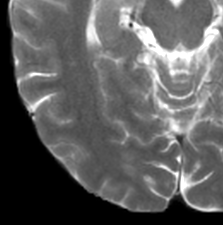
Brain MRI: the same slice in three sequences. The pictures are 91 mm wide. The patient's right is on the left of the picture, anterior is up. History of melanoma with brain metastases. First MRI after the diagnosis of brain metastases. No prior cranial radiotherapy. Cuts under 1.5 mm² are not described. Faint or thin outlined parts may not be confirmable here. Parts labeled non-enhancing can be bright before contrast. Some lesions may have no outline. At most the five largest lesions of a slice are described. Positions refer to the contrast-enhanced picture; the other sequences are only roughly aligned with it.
T2-weighted image.
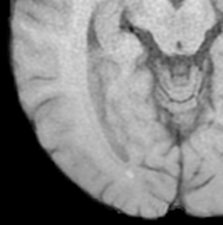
Unenhanced T1-weighted image.
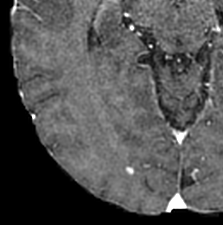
Post-contrast T1-weighted image.
Findings: A metastatic lesion near the tentorium on the right measures 6 × 4 mm. It has a part labeled non-enhancing. Bright T2/FLAIR signal (edema) of 7 × 4 mm is outlined beside it.
Impression: Lesion near the tentorium on the right.